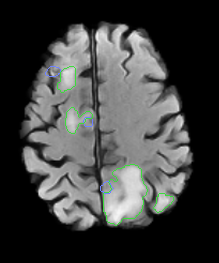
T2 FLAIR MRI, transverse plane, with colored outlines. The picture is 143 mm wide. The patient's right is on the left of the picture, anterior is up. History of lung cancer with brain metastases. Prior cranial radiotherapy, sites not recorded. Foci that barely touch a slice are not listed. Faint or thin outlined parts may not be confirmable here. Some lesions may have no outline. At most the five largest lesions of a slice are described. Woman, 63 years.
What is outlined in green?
FLAIR-bright signal (edema or treatment change), covering 11.1 cm² of this slice.
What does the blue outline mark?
A lesion, 10 × 7 mm, lies in the right frontal lobe. There is a lesion in the paramedian frontal region, measuring 7 × 6 mm. There is a metastasis in the left parietal lobe, measuring 8 × 8 mm.